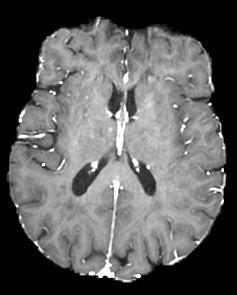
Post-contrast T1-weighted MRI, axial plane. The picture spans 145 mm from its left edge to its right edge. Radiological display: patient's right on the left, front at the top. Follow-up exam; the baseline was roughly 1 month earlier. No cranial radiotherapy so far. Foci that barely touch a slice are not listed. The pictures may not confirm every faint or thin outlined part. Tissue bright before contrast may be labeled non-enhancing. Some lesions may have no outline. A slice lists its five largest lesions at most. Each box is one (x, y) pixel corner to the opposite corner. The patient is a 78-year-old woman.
{"lesion 1": "metastasis near the midline, 4 mm; box (108, 126) to (113, 132)"}